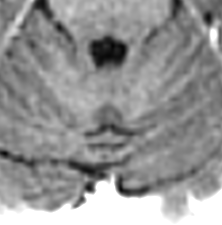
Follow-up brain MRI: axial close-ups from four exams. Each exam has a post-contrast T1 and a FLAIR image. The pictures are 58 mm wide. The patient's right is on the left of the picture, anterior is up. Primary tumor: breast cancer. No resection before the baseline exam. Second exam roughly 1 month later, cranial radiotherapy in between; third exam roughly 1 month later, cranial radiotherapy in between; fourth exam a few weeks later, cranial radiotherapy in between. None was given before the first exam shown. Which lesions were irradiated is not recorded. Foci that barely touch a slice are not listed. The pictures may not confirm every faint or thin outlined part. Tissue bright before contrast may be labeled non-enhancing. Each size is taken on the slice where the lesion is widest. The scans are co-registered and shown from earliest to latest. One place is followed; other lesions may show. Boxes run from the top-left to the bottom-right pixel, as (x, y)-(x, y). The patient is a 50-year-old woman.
First exam: no lesion outlined at this place.
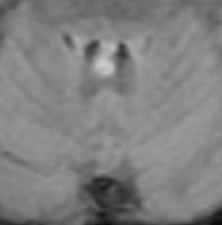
First exam, FLAIR image.
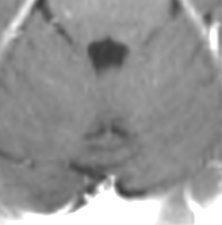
Second exam: no lesion outlined at this place.
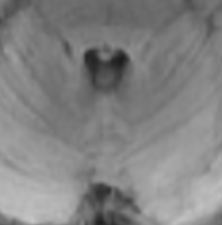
Second exam, FLAIR image.
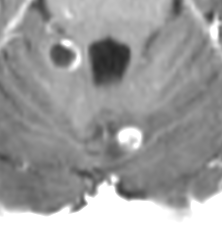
Third exam: 8 × 7 mm, 0.21 mL, box (114, 125)-(145, 152).
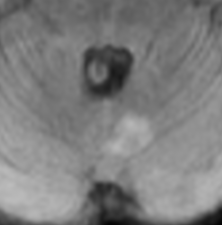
Third exam, FLAIR: edema 9 × 6 mm at this level, 0.34 mL in all.
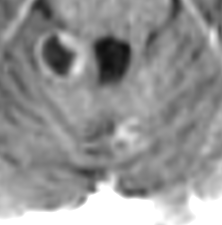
Fourth exam: 12 × 7 mm, 0.45 mL, box (111, 117)-(149, 154).
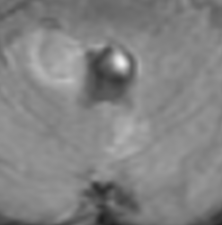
Fourth exam, FLAIR: no edema outlined at this level.
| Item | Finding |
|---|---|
| Lesion | lesion in the left medial cerebellum |
| Second exam | has no outline yet |
| Third exam | has newly appeared (8 mm) |
| Fourth exam | has grown from 8 to 12 mm (volume 0.21 to 0.45 mL) |